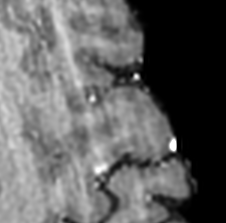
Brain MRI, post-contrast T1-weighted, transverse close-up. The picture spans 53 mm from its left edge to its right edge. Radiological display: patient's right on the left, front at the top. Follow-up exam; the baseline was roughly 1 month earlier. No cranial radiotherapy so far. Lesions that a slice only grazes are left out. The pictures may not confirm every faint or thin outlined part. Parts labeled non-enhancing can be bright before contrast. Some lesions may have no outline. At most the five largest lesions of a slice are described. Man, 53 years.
{"lesion 1": "enhancing metastasis in the left frontoparietal region, 5 mm"}